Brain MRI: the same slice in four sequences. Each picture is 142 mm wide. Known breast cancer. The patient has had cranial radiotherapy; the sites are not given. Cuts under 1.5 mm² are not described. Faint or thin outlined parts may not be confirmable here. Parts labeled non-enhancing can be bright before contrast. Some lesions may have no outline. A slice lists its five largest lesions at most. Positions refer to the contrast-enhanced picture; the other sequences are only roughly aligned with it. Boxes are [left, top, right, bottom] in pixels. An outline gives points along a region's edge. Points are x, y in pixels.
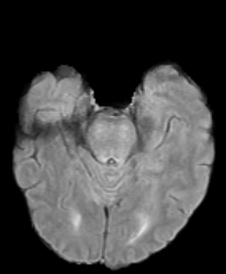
T2 FLAIR image.
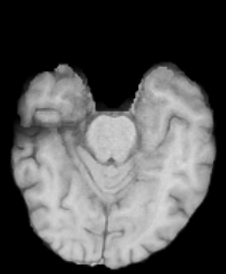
Pre-contrast T1-weighted image.
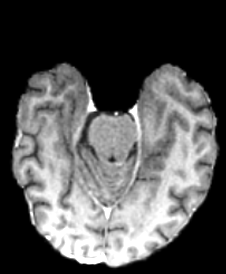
Post-contrast T1-weighted image.
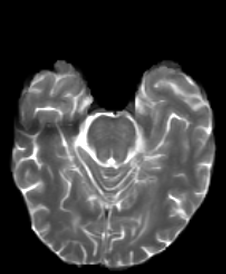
T2-weighted image.
In the right medial cerebellum there is a lesion, 2 mm. It barely stands out from the surrounding brain here. No surrounding edema is seen on this slice. Position: box [90, 185, 92, 187]. A faint lesion, 8 × 4 mm, lies in the cerebellum near the midline. In the picture: outline 102,187 104,187 107,191 108,191 108,193 109,194 109,199 105,199 104,198 104,196 105,195 101,192 101,189 102,188. An enhancing lesion, 5 × 3 mm, lies in the left cerebellar hemisphere. Position: outline 119,180 123,180 123,183 120,185 116,185 116,183 118,182. An enhancing metastasis in the posterior fossa, near the midline measures 5 mm. Location in the picture: box [116, 162, 123, 165].